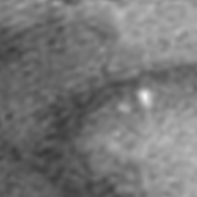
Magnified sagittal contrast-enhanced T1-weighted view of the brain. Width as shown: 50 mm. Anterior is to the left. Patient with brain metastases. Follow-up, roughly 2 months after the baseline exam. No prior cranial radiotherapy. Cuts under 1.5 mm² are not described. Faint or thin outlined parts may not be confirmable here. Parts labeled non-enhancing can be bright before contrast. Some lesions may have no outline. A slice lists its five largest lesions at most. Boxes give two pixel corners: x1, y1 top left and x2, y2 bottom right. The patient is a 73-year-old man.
Findings: A lesion in the right deep gray matter measures 6 × 5 mm. It is faint on this slice. Location in the picture: box x1=108 y1=130 x2=126 y2=152. An enhancing nodule in the right deep gray matter measures 2 mm. In the picture: box x1=120 y1=102 x2=127 y2=110. An enhancing nodule, 5 mm, lies in the right cerebral hemisphere. Position: box x1=139 y1=89 x2=152 y2=106.
Impression: Multiple brain metastases.